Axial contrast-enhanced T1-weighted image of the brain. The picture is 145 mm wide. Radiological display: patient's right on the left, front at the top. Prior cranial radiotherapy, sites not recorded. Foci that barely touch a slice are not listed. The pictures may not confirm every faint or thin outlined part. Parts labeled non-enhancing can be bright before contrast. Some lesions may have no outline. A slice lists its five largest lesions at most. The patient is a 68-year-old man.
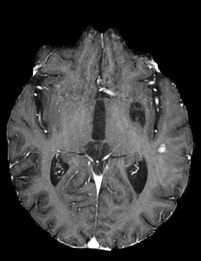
- There is an enhancing lesion in the left temporal lobe, measuring 8 × 6 mm.